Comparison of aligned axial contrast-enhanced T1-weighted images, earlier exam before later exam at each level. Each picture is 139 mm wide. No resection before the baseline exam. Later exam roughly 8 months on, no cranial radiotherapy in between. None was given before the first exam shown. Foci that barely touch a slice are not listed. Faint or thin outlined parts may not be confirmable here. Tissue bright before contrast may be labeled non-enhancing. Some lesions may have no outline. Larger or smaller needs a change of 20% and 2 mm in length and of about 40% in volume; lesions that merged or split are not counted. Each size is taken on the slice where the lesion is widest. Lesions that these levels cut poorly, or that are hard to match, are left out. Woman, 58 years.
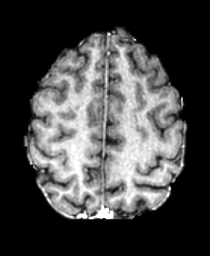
Level 1, earlier: no lesion outlined.
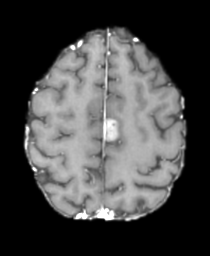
Level 1, later: the lesion in the left cerebral hemisphere has newly appeared (16 mm).
Outlined metastases on the whole exam: none earlier, one now. Their total volume went from 0 to 1.1 mL. Among the lesions described: one new.